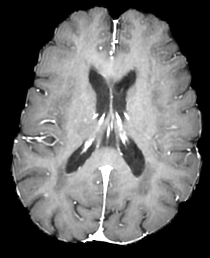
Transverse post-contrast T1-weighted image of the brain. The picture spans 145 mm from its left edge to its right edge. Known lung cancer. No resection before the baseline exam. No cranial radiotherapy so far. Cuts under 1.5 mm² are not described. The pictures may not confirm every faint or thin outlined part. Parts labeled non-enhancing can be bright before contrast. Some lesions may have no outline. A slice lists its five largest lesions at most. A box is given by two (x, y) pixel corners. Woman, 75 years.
There is a poorly enhancing lesion in the right parietal lobe, measuring 4 mm. Position: box (43, 193)-(49, 197).